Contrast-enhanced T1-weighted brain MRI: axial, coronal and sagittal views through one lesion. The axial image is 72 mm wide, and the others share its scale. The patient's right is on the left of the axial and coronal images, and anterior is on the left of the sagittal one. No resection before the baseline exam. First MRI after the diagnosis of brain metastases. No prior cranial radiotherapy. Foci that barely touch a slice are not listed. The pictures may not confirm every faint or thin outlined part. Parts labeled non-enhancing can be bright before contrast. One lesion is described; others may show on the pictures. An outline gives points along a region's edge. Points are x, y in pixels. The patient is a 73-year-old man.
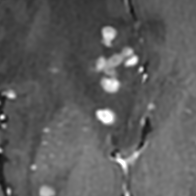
Axial: 8 × 6 mm, outline 98,109 110,109 115,116 114,123 102,124 96,115.
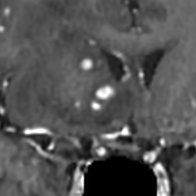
Coronal: 11 × 5 mm in two parts, parts at outline 93,100 100,103 102,108 92,109 and outline 105,86 111,86 114,92 109,99 98,99 97,90.
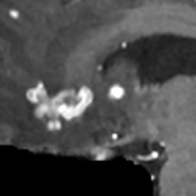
Sagittal: 6 × 6 mm, outline 115,85 124,88 124,97 121,99 109,97 109,88.
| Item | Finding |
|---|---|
| Lesion | enhancing metastasis in the right cerebral hemisphere |
| Size | 8 × 6 mm axial, 9 mm high, 0.13 mL |